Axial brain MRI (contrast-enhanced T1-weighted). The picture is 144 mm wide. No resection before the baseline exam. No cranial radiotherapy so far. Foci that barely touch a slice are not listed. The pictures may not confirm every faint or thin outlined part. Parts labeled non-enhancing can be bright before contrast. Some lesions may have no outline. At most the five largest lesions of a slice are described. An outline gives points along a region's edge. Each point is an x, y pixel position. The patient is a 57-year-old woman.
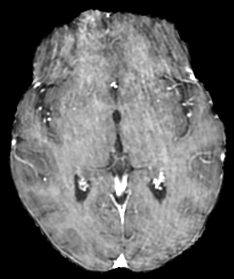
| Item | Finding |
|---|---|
| Lesion 1 | sheet-like enhancing lesion over the right temporoparietal region, 5 × 2 mm; (30, 211) |
| Lesion 2 | thin, surface-based enhancing metastasis over the right parieto-occipital region, 42 mm from end to end in three parts, faint; parts at (38, 221) and (50, 238) and outline 78,262 81,262 82,263 83,263 83,264 84,265 85,265 86,266 86,268 83,266 80,265 |